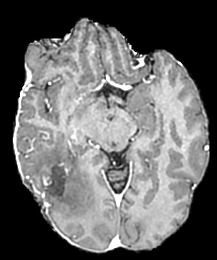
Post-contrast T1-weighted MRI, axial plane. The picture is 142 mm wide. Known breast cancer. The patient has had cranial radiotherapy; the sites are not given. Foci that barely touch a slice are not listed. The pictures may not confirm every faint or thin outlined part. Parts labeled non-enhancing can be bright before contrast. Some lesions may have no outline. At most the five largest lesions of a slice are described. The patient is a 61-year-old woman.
{"cavity": "in the right temporal lobe, 22 × 16 mm", "lesion 1": "enhancing tissue at the cavity margin in the right temporal lobe, 4 mm", "lesion 2": "enhancement along the surgical cavity in the right cerebral hemisphere, 5 × 3 mm"}